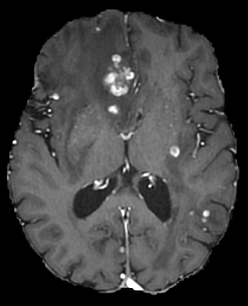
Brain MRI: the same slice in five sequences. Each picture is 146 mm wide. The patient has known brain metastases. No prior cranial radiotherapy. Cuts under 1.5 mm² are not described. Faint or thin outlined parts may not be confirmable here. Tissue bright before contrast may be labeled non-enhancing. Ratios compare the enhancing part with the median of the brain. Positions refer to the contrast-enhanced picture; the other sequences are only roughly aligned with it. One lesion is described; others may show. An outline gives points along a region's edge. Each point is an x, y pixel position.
Contrast-enhanced T1-weighted image.
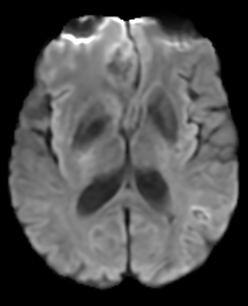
Diffusion-weighted image.
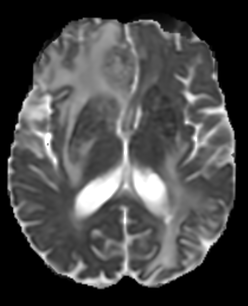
ADC map.
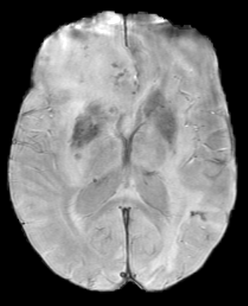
Susceptibility-weighted image.
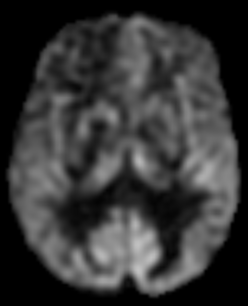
Arterial spin labeling perfusion image.
Findings: An enhancing lesion, 25 × 18 mm in two parts, lies near the midline. Location in the picture: parts at outline (124, 68) (130, 68) (130, 71) (135, 75) (133, 79) (126, 79) (124, 76) (120, 79) (119, 76) (117, 78) (115, 81) (115, 84) (116, 86) (117, 82) (121, 82) (121, 86) (123, 88) (127, 87) (128, 90) (126, 94) (115, 96) (110, 91) (112, 84) (107, 83) (105, 81) (110, 73) (122, 73) (124, 71) and outline (116, 54) (121, 56) (121, 61) (115, 67) (115, 63) (112, 61) (111, 57). The ADC of the enhancing part is about 1.5 times that of brain. The ASL signal of the enhancing part is about 0.9 times that of brain.